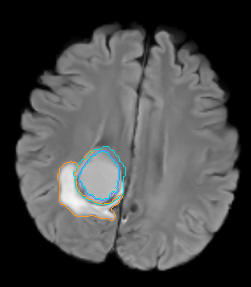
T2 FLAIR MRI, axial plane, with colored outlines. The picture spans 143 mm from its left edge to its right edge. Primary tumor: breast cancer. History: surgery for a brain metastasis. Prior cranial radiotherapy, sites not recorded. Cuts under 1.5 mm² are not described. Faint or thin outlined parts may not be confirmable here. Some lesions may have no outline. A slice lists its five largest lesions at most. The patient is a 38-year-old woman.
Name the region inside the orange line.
FLAIR-bright signal (edema or treatment change), covering 4.5 cm² of this slice.
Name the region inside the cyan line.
Outlined tumor tissue in the right cerebral hemisphere measures 33 mm long and up to 5 mm thick.
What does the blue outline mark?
A resection cavity of 28 × 24 mm lies in the right cerebral hemisphere.